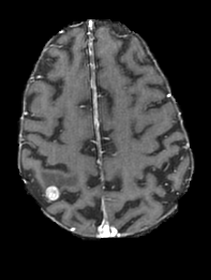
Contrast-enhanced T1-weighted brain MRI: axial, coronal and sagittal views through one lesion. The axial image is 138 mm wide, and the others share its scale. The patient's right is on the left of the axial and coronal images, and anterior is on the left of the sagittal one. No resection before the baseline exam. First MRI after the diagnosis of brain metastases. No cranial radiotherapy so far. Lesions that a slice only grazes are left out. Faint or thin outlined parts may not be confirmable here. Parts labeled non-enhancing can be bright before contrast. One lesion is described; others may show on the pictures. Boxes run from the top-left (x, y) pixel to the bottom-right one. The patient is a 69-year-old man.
Axial: 11 × 11 mm, box (45, 185) to (60, 201).
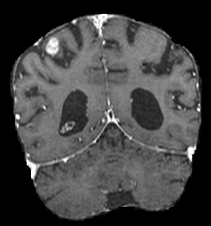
Coronal: 13 × 11 mm, box (45, 36) to (60, 55).
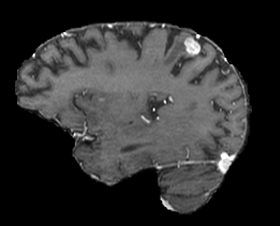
Sagittal: 14 × 11 mm, box (183, 36) to (201, 55).
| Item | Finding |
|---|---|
| Lesion | enhancing lesion in the right parietal lobe |
| Size | 11 × 11 mm axial, 12 mm high, 0.66 mL |